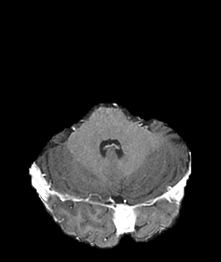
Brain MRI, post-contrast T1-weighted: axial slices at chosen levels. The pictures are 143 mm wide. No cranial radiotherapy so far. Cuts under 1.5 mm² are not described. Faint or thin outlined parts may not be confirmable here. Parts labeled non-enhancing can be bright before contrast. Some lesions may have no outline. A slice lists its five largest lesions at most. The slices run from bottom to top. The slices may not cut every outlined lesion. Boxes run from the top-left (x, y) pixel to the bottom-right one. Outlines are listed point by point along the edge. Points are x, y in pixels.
Slice 1: No metastasis recorded here.
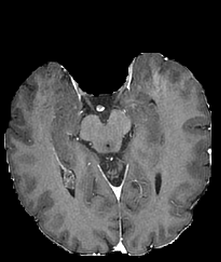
Slice 2: No metastasis is outlined at this level.
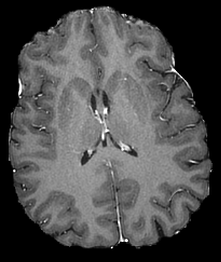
Slice 3: No metastasis recorded here.
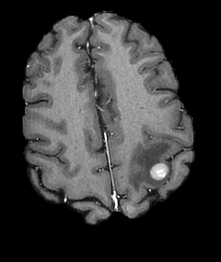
Slice 4: Metastasis in the left frontoparietal region, 14 × 12 mm.
A single metastasis is outlined in the left frontoparietal region: 14 × 12 mm, 0.94 mL.